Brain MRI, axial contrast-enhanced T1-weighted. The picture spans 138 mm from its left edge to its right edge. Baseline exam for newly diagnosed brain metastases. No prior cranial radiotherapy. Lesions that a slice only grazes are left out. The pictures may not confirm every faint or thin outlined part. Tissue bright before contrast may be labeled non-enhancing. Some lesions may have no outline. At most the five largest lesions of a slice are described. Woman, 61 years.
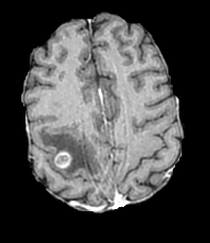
- An enhancing metastasis, 14 × 13 mm, lies in the right frontoparietal region. Its center does not enhance.